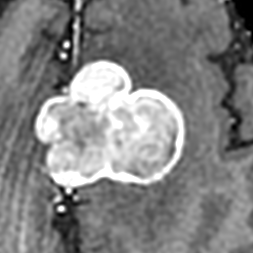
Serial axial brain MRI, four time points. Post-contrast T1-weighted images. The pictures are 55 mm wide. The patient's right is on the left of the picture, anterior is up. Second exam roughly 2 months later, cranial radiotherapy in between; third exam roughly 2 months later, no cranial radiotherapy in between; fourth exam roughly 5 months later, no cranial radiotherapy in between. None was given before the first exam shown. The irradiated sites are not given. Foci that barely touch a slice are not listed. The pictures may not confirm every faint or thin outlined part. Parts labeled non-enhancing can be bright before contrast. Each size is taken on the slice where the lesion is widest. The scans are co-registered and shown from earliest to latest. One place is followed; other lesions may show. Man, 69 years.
First exam: 35 × 30 mm, 14 mL.
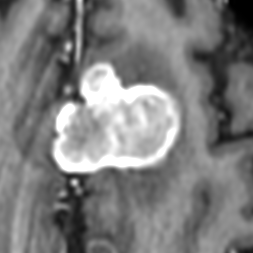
Second exam: 32 × 21 mm, 9.1 mL.
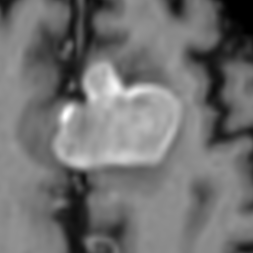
Third exam: 31 × 25 mm, 8.3 mL.
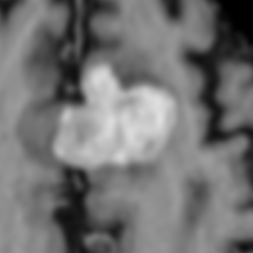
Fourth exam: 31 × 24 mm, 7.4 mL.
Findings: Target: a metastasis in the left cerebral hemisphere. On the second exam, it measures 32 mm against 35 mm before (volume 14 to 9.1 mL). On the third exam, it measures 31 mm, previously 32 mm (volume 9.1 to 8.3 mL). On the fourth exam, it shows no clear change in size (31 mm, previously 31 mm).